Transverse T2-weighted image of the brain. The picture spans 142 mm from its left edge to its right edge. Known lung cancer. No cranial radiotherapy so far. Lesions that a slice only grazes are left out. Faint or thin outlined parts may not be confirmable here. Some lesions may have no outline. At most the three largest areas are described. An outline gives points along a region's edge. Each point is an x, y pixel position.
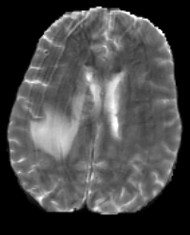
A lesion of 18 × 16 mm in the right cerebral hemisphere has surrounding bright signal, in keeping with edema, over 57 × 40 mm. Extent of the bright signal: outline (83, 92) (85, 93) (76, 102) (75, 107) (76, 114) (83, 118) (66, 160) (57, 161) (49, 154) (33, 148) (31, 137) (28, 134) (29, 123) (43, 118) (44, 106) (56, 108) (67, 116) (70, 116) (72, 114) (72, 104) (70, 102) (73, 95).